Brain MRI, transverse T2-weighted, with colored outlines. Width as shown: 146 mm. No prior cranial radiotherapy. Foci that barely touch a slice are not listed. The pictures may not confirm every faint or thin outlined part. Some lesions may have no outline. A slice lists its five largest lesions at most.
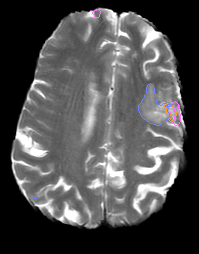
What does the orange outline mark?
Postoperative cavity in the left frontal lobe, 14 × 7 mm.
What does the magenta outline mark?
A lesion, 6 × 5 mm, lies at the surface of the right frontal lobe. There is outlined tumor tissue in the left frontal lobe, measuring 17 × 8 mm in two parts.
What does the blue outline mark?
Edema, covering 3.6 cm² of this slice.